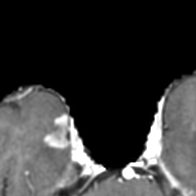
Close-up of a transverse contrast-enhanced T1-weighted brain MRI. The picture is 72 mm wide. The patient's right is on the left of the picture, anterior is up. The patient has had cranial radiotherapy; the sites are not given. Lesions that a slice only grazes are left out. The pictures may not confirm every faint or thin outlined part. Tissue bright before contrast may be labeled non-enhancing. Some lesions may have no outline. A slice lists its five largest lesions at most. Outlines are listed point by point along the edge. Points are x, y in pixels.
A sheet-like enhancing lesion, 14 × 10 mm, lies over the right temporal region. Location in the picture: outline 64,113 68,118 68,126 65,131 68,145 64,149 57,149 47,145 43,138 51,132 62,130 56,125 55,119.